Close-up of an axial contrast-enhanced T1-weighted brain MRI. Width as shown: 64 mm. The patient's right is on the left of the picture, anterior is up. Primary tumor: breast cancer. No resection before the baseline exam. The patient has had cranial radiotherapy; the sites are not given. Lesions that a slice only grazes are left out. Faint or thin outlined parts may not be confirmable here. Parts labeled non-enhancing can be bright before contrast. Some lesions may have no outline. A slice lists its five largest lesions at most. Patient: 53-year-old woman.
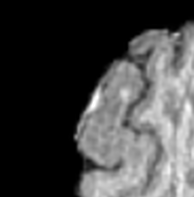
Findings: An enhancing mass, 8 × 4 mm, lies in the right frontal lobe. An enhancing nodule, 5 × 4 mm, lies in the right frontal lobe.
Impression: Multiple brain metastases.